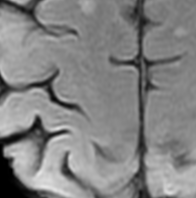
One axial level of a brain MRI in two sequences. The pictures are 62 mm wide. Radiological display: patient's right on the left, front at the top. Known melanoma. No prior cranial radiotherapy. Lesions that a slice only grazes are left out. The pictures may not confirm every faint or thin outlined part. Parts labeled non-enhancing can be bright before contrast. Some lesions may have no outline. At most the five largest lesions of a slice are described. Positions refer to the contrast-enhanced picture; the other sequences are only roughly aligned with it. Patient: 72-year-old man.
T2 FLAIR image.
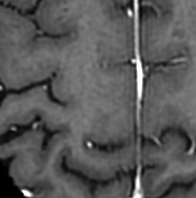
T1-weighted post-gadolinium image.
An enhancing lesion, 10 × 2 mm, lies in the paramedian frontoparietal region. No surrounding edema is seen on this slice.